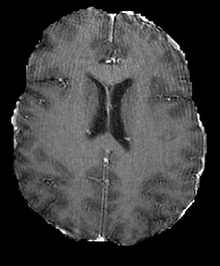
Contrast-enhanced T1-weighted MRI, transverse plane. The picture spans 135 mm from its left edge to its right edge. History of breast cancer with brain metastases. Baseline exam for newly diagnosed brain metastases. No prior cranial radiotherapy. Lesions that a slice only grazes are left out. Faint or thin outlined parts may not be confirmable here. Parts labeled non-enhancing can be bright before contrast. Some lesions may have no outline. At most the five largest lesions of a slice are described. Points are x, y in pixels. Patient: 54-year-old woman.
{"outlined lesions": 3, "lesion 1": "sheet-like enhancing lesion over the right cerebral hemisphere, 30 mm long and up to 4 mm thick; (13, 119)", "lesion 2": "sheet-like enhancing lesion over the left frontal region, 50 mm from end to end in two parts; parts at (130, 13) and (177, 46)", "lesion 3": "thin, surface-based enhancing metastasis over the left cerebral hemisphere, 64 mm from end to end in four parts; largest parts at (182, 212) and (199, 173) and (201, 126)"}